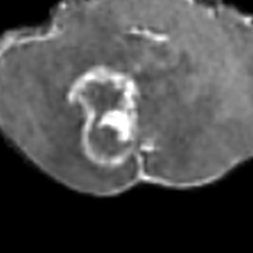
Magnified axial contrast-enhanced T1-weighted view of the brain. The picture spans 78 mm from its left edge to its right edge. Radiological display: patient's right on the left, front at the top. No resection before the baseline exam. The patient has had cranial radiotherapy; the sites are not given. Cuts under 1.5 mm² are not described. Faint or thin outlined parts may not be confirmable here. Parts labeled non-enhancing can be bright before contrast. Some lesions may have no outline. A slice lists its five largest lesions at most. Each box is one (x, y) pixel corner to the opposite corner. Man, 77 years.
{"lesion 1": "centrally non-enhancing metastasis in the right cerebellar hemisphere, 34 × 23 mm, rim-enhancing; box (70, 65) to (140, 172)"}